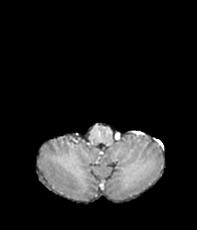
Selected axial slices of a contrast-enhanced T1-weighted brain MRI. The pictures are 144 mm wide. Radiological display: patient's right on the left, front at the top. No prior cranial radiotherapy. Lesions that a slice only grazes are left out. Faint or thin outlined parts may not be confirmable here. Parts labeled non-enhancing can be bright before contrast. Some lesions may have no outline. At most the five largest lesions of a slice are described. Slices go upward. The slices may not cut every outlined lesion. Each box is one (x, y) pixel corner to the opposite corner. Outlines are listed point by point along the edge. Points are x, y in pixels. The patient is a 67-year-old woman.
Slice 1: Lesion in the left cerebellar hemisphere, 3 mm, box (125, 184) to (128, 187).
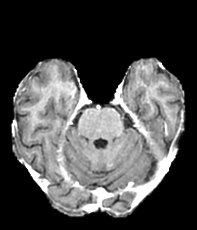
Slice 2: No metastasis is outlined at this level.
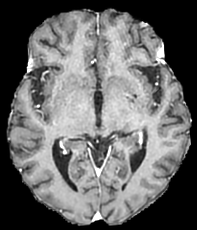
Slice 3: Metastasis in the left frontal lobe, 3 mm, box (124, 42) to (127, 46).
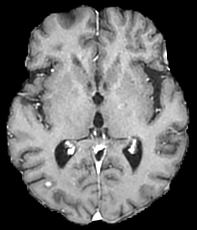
Slice 4: Enhancing lesion in the right parieto-occipital region, 6 × 6 mm, box (45, 180) to (53, 188).
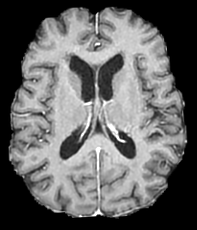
Slice 5: No lesion marked on this slice.
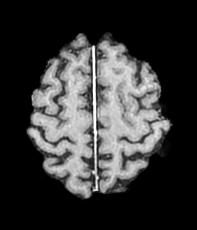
Slice 6: No metastasis is outlined at this level.
Number of metastases: three; total tumor volume 0.08 mL. The largest by volume lies in the right parieto-occipital region and measures 6 × 6 mm. Supratentorial: two; infratentorial: one.